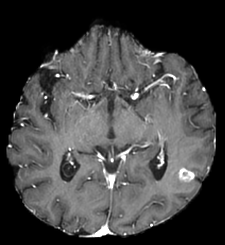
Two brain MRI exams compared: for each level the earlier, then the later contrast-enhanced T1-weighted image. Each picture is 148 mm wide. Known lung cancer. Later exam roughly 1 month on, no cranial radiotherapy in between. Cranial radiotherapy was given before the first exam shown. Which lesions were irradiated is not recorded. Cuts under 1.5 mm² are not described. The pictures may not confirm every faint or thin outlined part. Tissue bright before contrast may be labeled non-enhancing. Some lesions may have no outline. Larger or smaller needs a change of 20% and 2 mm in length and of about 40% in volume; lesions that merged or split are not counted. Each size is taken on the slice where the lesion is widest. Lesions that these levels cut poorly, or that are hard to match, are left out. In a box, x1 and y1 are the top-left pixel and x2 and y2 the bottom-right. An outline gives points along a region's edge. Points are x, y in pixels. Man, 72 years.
Level 1, earlier: lesion in the left temporoparietal region, 13 mm, box x1=178 y1=167 x2=195 y2=183.
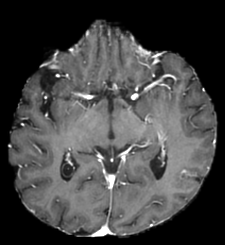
Level 1, later: the lesion in the left temporoparietal region measures 13 mm, previously 13 mm (volume 0.66 to 0.20 mL), outline 182,170 187,170 187,173 187,174 188,172 191,175 193,175 194,173 197,172 198,173 198,176 197,177 189,177 188,176 186,177 184,173 182,176 184,178 183,180 180,180 179,178.
Findings: Outlined metastases on the whole exam: one earlier, one now. Their volume is 0.20 mL, previously 0.66 mL.